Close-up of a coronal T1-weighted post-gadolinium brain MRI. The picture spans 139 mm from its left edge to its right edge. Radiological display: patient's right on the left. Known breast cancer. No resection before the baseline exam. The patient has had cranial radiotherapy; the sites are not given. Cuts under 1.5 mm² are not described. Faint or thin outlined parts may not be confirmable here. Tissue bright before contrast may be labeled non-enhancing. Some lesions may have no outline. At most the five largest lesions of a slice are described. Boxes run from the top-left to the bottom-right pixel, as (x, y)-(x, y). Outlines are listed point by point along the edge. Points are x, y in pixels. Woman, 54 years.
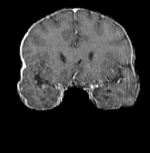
There is a plaque-like enhancing deposit over the right cerebral hemisphere, measuring 97 mm from end to end in three parts. Position: parts at (24, 66) and box (42, 17)-(46, 20) and outline (62, 9) (65, 9) (64, 11) (60, 11) (59, 12) (59, 14) (53, 15) (51, 17) (47, 18) (47, 15) (50, 15) (55, 11) (58, 11). A plaque-like enhancing deposit over the left cerebral hemisphere measures 62 mm long and up to 4 mm thick. Location in the picture: outline (105, 17) (112, 17) (114, 20) (119, 23) (120, 25) (122, 25) (123, 27) (125, 28) (125, 31) (130, 39) (130, 41) (132, 44) (133, 51) (134, 52) (134, 56) (135, 59) (132, 60) (132, 63) (134, 67) (135, 75) (135, 76) (130, 65) (131, 48) (128, 44) (128, 39) (127, 37) (120, 27) (114, 22) (111, 21) (109, 19) (106, 19).